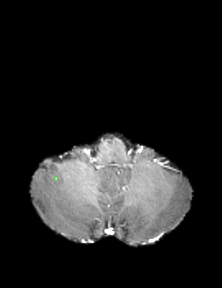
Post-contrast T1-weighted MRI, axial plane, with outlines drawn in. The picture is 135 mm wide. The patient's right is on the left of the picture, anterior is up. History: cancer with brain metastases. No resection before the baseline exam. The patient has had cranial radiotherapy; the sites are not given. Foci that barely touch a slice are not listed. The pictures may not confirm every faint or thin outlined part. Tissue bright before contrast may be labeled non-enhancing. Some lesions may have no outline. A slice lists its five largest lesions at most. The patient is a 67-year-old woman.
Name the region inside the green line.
An enhancing metastasis in the right cerebellar hemisphere measures 2 mm.